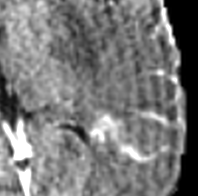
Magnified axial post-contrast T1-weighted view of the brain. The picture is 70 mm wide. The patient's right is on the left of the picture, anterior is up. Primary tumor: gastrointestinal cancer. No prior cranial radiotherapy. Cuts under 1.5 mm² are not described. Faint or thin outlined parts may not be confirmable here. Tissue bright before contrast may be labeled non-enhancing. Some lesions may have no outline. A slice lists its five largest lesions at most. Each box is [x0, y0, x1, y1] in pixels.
Postoperative cavity in the left temporal lobe, 31 × 20 mm. Position: box [102, 112, 185, 164]. There is enhancement along the surgical cavity in the left temporal lobe, measuring 29 × 15 mm in three parts. Position: parts at box [90, 112, 124, 151] and box [132, 108, 157, 117] and box [162, 118, 169, 126].